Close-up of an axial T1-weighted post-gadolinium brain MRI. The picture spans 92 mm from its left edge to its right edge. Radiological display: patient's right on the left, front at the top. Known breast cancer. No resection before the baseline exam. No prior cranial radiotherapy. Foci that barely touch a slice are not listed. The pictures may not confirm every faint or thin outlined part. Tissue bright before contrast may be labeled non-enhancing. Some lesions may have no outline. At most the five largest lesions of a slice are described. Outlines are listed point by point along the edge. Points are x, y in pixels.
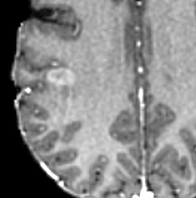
- In the right frontoparietal region there is an enhancing mass, 14 × 9 mm. Location in the picture: outline 57,67 65,67 67,70 70,70 75,76 74,82 71,84 66,82 63,85 56,85 53,82 47,81 46,76 49,74 49,70 55,70.